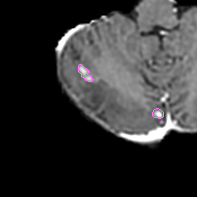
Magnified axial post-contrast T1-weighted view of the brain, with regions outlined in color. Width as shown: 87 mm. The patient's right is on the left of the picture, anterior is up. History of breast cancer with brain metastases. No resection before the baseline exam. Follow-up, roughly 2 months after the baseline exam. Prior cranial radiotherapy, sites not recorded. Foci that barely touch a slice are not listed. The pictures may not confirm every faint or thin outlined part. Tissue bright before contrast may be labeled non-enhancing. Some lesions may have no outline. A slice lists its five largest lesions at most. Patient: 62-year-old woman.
Magenta: tumor.
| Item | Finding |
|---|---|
| Lesion 1 | metastatic lesion in the right cerebellar hemisphere, 9 × 4 mm |
| Lesion 2 | metastasis in the right cerebellar hemisphere, 5 mm |